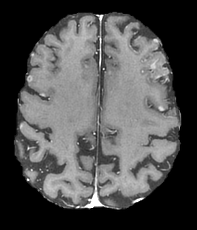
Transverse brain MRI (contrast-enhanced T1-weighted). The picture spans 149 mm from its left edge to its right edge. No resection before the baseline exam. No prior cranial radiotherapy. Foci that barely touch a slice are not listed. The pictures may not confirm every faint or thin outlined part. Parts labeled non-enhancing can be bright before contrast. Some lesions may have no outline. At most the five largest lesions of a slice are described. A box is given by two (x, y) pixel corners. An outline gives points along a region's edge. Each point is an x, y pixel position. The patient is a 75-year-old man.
There is an enhancing metastasis in the right frontal lobe, measuring 6 × 5 mm. Location in the picture: outline (29, 75) (32, 75) (33, 80) (28, 83) (27, 82) (27, 76). An enhancing lesion in the left frontal lobe measures 8 × 6 mm. Position: outline (153, 59) (156, 59) (157, 60) (158, 60) (157, 62) (157, 64) (156, 65) (156, 68) (155, 69) (151, 69) (151, 68) (150, 67) (151, 65) (151, 64) (152, 64) (153, 63) (153, 62) (152, 61). In the left frontal lobe there is an enhancing lesion, 4 mm. Location in the picture: box (153, 39)-(158, 43). A metastatic lesion in the left frontal lobe measures 11 × 9 mm in two parts. In the picture: parts at outline (162, 74) (166, 74) (166, 77) (168, 78) (166, 82) (162, 82) (156, 79) (158, 75) (161, 76) and outline (162, 68) (165, 68) (164, 71). In the left frontal lobe there is an enhancing lesion, 4 mm. Location in the picture: box (159, 107)-(164, 110).